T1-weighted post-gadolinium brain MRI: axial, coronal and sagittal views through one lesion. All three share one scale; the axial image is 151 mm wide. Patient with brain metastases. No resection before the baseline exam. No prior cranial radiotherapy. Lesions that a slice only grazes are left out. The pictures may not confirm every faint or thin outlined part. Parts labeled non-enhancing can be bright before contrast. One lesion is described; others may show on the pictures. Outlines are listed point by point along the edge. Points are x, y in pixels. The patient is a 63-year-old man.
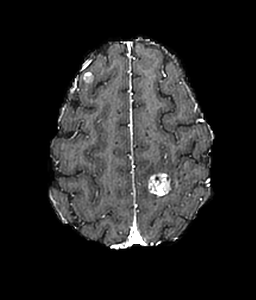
Axial: 15 × 15 mm, outline (161, 172) (171, 177) (171, 190) (168, 195) (157, 197) (149, 192) (147, 181) (151, 175).
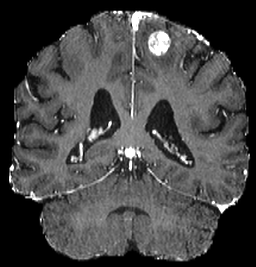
Coronal: 16 × 14 mm, outline (157, 30) (163, 30) (169, 34) (171, 45) (165, 56) (155, 57) (149, 52) (147, 39) (151, 33).
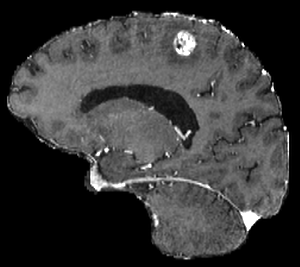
Sagittal: 16 × 14 mm, outline (181, 30) (192, 33) (197, 44) (188, 57) (178, 56) (173, 48) (174, 37).
{"lesion": "metastatic lesion in the left frontoparietal region", "size": "15 × 15 mm axial, 16 mm high, 1.6 mL", "non-enhancing core": "5%"}